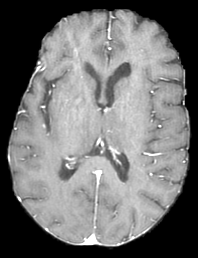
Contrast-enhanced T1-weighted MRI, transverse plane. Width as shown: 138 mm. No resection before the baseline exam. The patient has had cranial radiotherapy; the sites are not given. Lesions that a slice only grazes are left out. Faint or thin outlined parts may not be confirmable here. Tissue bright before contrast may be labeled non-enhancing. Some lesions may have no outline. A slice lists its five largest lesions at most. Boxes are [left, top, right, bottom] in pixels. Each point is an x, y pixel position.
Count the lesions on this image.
One: 4 mm in the right temporal lobe.
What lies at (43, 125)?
An enhancing metastasis, 4 mm, lies in the right temporal lobe.
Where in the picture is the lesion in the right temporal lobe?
Box [41, 124, 45, 129].